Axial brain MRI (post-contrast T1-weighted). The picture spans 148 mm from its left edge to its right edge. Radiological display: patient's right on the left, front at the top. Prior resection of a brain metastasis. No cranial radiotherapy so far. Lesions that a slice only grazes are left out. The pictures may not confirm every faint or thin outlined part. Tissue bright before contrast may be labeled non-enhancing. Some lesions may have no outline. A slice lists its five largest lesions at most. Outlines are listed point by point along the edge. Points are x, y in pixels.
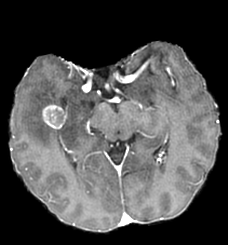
- There is an enhancing metastasis in the right cerebral hemisphere, measuring 18 × 16 mm. In the picture: outline (49, 105) (61, 106) (67, 112) (67, 119) (60, 130) (54, 130) (43, 121) (42, 110).